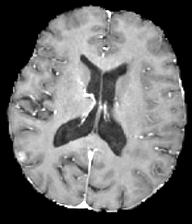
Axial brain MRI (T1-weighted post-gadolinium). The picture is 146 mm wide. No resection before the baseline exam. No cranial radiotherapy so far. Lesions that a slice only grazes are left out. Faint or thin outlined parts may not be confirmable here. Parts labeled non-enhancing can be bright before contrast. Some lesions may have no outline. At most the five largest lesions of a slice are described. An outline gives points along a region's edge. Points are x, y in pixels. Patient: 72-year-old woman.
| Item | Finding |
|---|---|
| Lesion 1 | enhancing metastasis in the right temporoparietal region, 10 × 8 mm; outline (19, 151) (25, 151) (26, 160) (24, 163) (17, 160) (17, 157) (19, 156) (18, 153) |